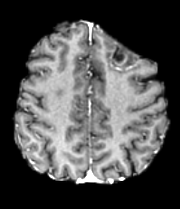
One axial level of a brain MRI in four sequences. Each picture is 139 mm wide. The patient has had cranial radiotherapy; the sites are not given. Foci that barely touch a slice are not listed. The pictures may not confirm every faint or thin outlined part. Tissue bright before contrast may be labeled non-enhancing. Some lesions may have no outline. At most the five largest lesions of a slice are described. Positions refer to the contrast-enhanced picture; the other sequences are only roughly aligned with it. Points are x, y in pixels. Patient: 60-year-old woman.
T1-weighted post-gadolinium image.
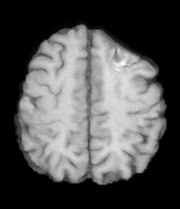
Unenhanced T1-weighted image.
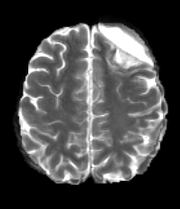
T2-weighted image.
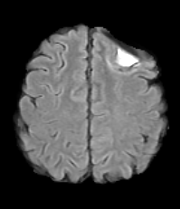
T2 FLAIR image.
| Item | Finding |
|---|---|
| Cavity | in the left frontal lobe, 24 × 22 mm, edema 27 × 14 mm; (123, 58) |
| Lesion 1 | enhancement along the surgical cavity in the left frontal lobe, 5 mm, within the edema around the cavity; (117, 68) |